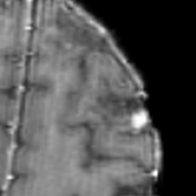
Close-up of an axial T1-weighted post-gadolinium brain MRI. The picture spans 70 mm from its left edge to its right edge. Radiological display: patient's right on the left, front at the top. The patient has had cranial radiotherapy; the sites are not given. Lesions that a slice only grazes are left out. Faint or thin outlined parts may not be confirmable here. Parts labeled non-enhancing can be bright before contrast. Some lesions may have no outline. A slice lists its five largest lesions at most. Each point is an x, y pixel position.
Findings: A lesion, 4 mm, lies in the left frontal lobe. It is faint on this slice. In the picture: (49, 30). In the left frontal lobe there is a lesion, 3 mm. It barely stands out from the surrounding brain here. Location in the picture: (67, 45). A metastasis, 9 × 7 mm, lies in the left frontal lobe. In the picture: (138, 120).
Impression: Multiple brain metastases.